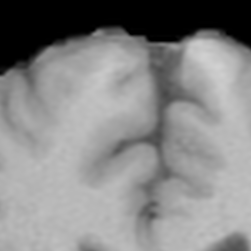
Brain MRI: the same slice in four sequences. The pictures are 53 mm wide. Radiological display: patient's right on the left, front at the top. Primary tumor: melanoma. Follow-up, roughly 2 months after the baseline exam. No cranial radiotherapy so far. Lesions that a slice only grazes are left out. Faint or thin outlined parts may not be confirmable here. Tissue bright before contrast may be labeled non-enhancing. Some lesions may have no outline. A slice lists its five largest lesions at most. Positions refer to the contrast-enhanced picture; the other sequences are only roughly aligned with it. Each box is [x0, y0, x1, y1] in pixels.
Pre-contrast T1-weighted image.
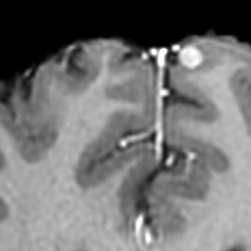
Contrast-enhanced T1-weighted image.
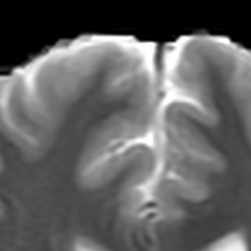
T2-weighted image.
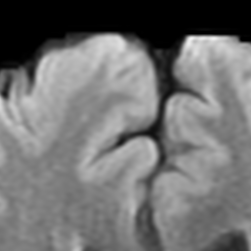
T2 FLAIR image.
{"lesion 1": "enhancing lesion in the left frontal lobe, 5 × 5 mm; box [179, 45, 203, 69]"}